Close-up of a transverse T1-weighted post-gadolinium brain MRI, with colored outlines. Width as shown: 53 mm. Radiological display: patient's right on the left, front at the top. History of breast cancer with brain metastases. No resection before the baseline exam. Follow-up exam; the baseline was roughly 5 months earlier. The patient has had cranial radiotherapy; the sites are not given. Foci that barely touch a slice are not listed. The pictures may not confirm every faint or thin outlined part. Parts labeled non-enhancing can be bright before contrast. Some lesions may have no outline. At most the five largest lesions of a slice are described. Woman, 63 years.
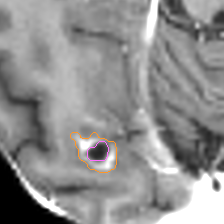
Orange: tumor; magenta: non-enhancing core.
{"lesion 1": "metastasis in the right temporo-occipital region, 13 × 8 mm, non-enhancing center"}